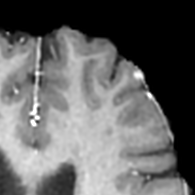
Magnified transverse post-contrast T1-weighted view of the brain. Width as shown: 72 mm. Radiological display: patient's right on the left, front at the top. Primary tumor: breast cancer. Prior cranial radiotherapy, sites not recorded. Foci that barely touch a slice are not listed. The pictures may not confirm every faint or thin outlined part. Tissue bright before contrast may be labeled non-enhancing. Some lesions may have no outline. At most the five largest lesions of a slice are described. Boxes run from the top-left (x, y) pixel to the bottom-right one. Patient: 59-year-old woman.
An enhancing nodule, 5 mm, lies in the left frontal lobe. In the picture: box (132, 69) to (144, 81).